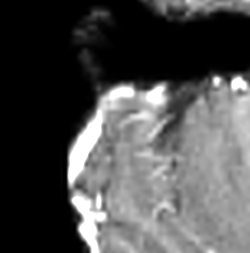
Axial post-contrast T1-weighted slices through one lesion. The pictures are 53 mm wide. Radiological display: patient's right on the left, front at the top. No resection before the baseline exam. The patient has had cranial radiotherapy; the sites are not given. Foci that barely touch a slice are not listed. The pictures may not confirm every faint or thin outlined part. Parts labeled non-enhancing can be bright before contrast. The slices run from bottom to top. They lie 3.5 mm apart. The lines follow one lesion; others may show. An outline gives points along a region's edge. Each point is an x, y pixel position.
Slice 1: the lesion has no outline here.
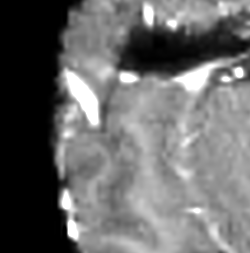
Slice 2: 15 mm from end to end in three parts, parts at outline (59, 142) (67, 144) (63, 177) (57, 175) and outline (69, 126) (77, 128) (77, 133) (72, 137) (64, 134) (64, 129) and outline (76, 106) (78, 109) (78, 118) (76, 120) (66, 120) (65, 114).
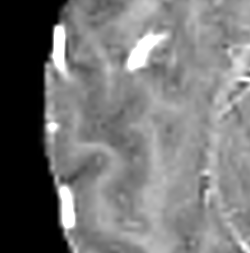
Slice 3: 20 mm long and up to 3 mm thick, faint, outline (47, 61) (53, 61) (55, 64) (55, 69) (49, 73) (49, 75) (55, 80) (55, 111) (58, 115) (56, 122) (58, 132) (55, 136) (55, 154) (53, 156) (48, 155) (48, 137) (45, 133) (44, 115) (45, 62).
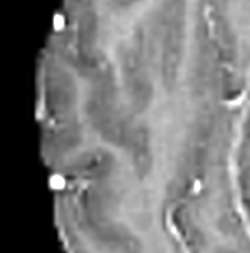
Slice 4: 7 × 3 mm, outline (42, 90) (45, 92) (45, 118) (44, 120) (36, 120) (35, 102) (41, 98).
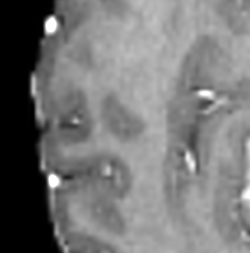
Slice 5: 10 mm long and up to 2 mm thick, outline (32, 73) (35, 74) (35, 87) (42, 93) (42, 111) (45, 116) (44, 120) (35, 119) (35, 98) (32, 93).
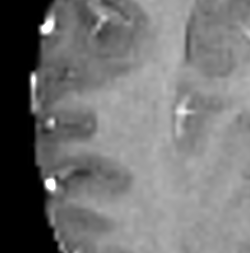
Slice 6: 8 × 2 mm, outline (32, 73) (35, 74) (35, 97) (42, 103) (42, 108) (38, 111) (33, 110) (31, 107).
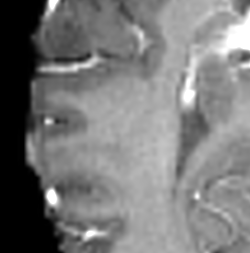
Slice 7: the lesion has no outline here.
- There is a plaque-like enhancing deposit over the right temporal region.
- It extends over 20 mm in the axial plane and 18 mm in height; volume 0.28 mL.